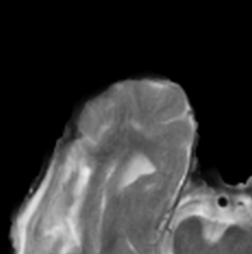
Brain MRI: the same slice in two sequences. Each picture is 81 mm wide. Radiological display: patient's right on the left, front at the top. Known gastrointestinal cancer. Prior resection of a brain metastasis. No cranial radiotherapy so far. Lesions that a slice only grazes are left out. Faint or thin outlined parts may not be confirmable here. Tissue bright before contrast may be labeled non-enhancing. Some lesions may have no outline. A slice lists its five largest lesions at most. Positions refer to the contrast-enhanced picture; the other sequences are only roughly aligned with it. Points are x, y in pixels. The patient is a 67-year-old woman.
T2-weighted image.
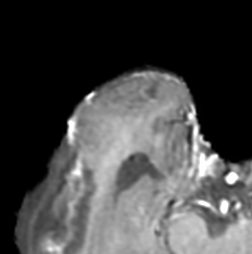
T1-weighted post-gadolinium image.
- There is a surgical cavity in the right temporal lobe, 29 × 8 mm on this slice. T2/FLAIR-bright signal of 8 × 5 mm, edema or treatment change, borders it. Position: (80, 220).
- There is enhancing tissue at the cavity margin in the right temporal lobe, measuring 7 × 4 mm. Edema of 9 × 4 mm is outlined next to it on this slice. Position: (76, 172).